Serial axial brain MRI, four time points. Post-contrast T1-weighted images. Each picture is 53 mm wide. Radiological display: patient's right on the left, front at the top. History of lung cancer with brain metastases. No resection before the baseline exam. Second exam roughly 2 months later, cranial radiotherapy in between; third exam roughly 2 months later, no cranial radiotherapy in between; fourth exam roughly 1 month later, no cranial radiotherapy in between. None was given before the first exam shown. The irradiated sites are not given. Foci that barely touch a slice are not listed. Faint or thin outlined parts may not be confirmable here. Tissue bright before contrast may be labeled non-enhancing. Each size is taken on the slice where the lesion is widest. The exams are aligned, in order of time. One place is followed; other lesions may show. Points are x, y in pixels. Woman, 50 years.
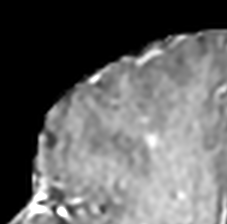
First exam: 5 × 3 mm, 0.03 mL, (151, 138).
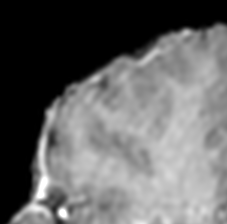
Second exam: no lesion outlined at this place.
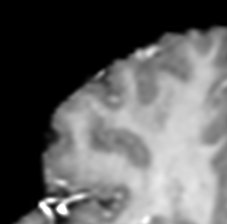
Third exam: no lesion outlined at this place.
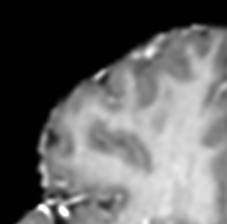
Fourth exam: no lesion outlined at this place.
- A metastasis in the right frontal lobe is followed.
- On the second exam, it is no longer outlined (previously 5 mm).
- On the third exam, it still has no outline.
- On the fourth exam, it still has no outline.